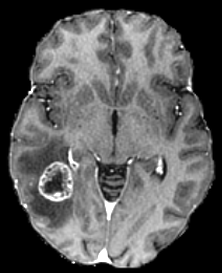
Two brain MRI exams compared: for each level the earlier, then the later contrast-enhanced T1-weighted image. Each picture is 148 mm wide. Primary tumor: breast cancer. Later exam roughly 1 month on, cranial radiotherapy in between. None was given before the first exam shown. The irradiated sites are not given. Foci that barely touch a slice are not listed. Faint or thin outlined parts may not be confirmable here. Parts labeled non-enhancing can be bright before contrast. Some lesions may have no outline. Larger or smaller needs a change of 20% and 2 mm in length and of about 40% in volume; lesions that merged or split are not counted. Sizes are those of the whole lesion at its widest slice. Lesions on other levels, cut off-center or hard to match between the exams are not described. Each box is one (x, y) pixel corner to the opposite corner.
Level 1, earlier: lesion in the right cerebral hemisphere, 32 mm, box (39, 161) to (73, 202).
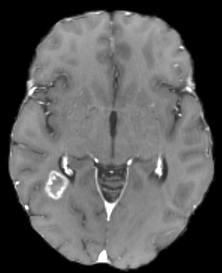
Level 1, later: the lesion in the right cerebral hemisphere has shrunk from 32 to 20 mm (volume 9.8 to 2.4 mL), box (44, 170) to (68, 199).
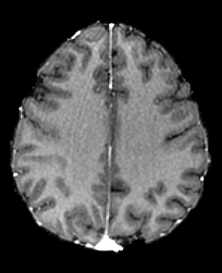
Level 2, earlier: no lesion outlined.
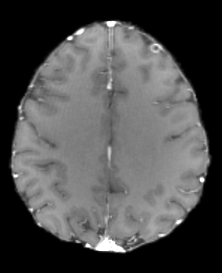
Level 2, later: the lesion in the left frontal lobe is new, measuring 9 mm, box (150, 42) to (162, 55).
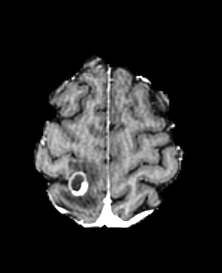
Level 3, earlier: lesion in the right frontoparietal region, 19 mm, box (68, 171) to (88, 196).
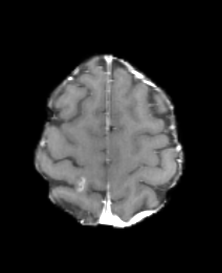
Level 3, later: the lesion in the right frontoparietal region decreased from 19 to 11 mm, box (77, 177) to (87, 192).
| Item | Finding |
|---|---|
| Changes | two smaller, one new |